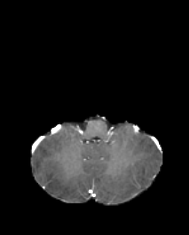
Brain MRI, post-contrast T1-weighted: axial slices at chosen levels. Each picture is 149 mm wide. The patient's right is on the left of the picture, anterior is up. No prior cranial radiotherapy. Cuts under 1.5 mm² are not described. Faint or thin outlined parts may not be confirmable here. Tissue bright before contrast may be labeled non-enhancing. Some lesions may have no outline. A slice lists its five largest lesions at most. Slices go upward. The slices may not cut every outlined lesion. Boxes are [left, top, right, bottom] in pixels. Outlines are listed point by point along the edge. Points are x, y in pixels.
Slice 1: No metastasis recorded here.
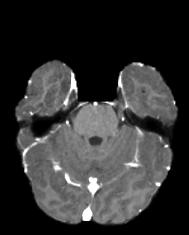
Slice 2: No metastasis recorded here.
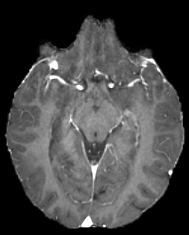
Slice 3: No metastasis recorded here.
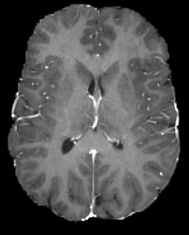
Slice 4: No metastasis recorded here.
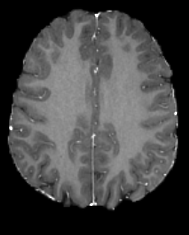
Slice 5: No metastasis recorded here.
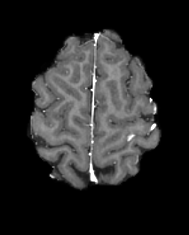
Slice 6: Enhancing metastasis in the left frontoparietal region, 9 × 5 mm, box [127, 133, 136, 142].
- A single metastasis is outlined in the left frontoparietal region: 9 × 5 mm, 0.27 mL.